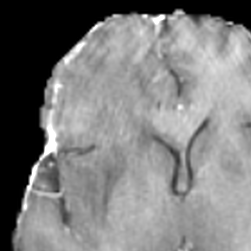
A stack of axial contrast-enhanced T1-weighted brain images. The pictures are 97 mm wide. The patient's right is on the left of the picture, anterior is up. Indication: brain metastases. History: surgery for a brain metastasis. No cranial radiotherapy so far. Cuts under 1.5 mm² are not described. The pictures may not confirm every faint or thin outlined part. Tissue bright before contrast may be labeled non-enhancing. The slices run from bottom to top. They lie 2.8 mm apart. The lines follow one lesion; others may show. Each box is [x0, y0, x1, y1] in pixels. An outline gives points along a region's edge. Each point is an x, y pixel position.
Slice 1: the lesion has no outline here.
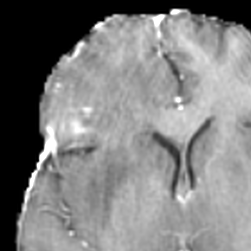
Slice 2: 4 mm, box [82, 108, 92, 117].
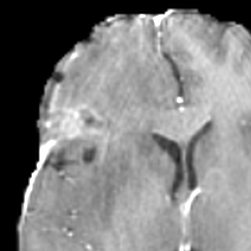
Slice 3: 14 × 5 mm in two parts, parts at box [63, 108, 72, 115] and box [91, 109, 99, 117].
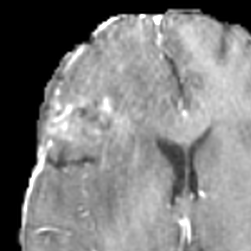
Slice 4: 32 × 14 mm in two parts, parts at box [52, 102, 63, 120] and box [100, 97, 133, 133].
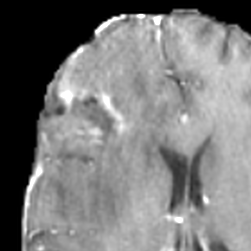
Slice 5: 20 mm long and up to 7 mm thick, outline 101,90 108,91 113,96 115,106 129,120 133,121 133,129 128,135 117,135 115,133 114,121 108,113 108,98.
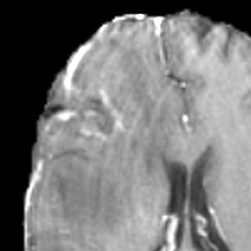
Slice 6: 18 × 5 mm in two parts, parts at outline 101,90 104,90 108,92 108,96 109,97 109,107 108,98 107,97 105,97 101,95 100,92 and box [113, 110, 126, 130].
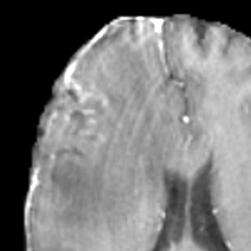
Slice 7: 6 × 4 mm, faint, box [100, 92, 108, 108].
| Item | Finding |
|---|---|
| Lesion | enhancement along the surgical cavity in the right cerebral hemisphere |
| Size | 32 mm in the axial plane and 15 mm in height, 0.75 mL |